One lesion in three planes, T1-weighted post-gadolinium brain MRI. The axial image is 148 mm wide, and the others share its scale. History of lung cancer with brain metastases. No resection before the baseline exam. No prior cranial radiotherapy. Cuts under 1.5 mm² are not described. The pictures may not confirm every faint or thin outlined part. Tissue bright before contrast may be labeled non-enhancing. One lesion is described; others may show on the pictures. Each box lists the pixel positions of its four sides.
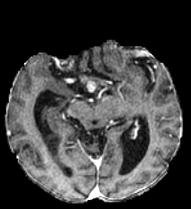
Axial: 10 × 8 mm, box left=86, top=81, right=97, bottom=93.
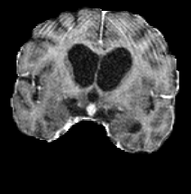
Coronal: 10 × 9 mm, box left=86, top=104, right=97, bottom=116.
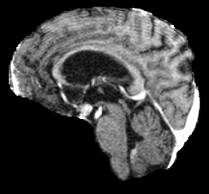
Sagittal: 13 × 9 mm, box left=79, top=104, right=93, bottom=116.
- The images show an enhancing nodule near the midline.
- Overall size: 10 × 8 mm axially, 9 mm craniocaudally; volume 0.34 mL.